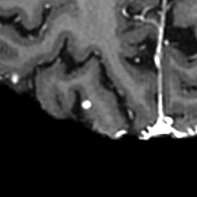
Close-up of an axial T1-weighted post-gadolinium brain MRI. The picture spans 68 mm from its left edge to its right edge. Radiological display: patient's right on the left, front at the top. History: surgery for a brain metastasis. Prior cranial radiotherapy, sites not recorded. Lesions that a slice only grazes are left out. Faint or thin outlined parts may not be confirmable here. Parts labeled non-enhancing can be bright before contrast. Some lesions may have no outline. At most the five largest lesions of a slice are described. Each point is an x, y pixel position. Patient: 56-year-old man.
There is an enhancing lesion in the right parietal lobe, measuring 4 mm. In the picture: (15, 77). There is a metastasis in the right parietal lobe, measuring 5 × 4 mm. Location in the picture: (85, 103).